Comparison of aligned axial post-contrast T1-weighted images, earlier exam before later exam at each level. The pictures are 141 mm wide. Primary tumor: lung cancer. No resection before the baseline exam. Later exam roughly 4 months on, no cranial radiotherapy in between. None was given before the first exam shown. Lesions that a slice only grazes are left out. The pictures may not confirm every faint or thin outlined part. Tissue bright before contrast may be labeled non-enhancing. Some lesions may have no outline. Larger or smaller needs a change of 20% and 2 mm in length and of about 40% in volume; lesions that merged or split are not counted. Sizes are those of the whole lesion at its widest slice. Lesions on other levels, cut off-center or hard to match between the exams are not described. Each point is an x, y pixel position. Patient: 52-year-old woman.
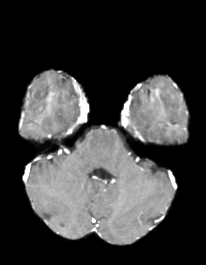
Level 1, earlier: no lesion outlined.
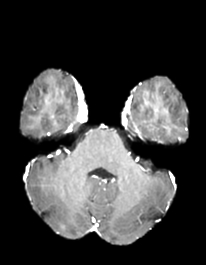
Level 1, later: the lesion in the right cerebellar hemisphere is visible now (4 mm) and was not on the earlier exam, (63, 227).
- Among the lesions described: one newly visible.